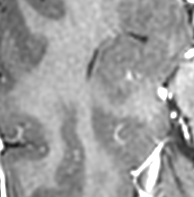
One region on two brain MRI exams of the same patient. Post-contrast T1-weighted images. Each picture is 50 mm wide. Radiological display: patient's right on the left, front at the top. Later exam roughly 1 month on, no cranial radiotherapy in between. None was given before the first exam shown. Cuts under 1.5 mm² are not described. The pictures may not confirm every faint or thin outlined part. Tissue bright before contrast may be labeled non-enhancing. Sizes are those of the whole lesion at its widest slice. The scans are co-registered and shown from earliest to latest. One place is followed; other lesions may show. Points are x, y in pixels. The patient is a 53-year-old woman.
First exam: no lesion outlined at this place.
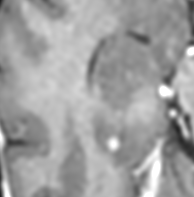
Second exam: 5 mm, 0.04 mL, (114, 142).
- The images follow a lesion in the right temporal lobe.
- On the second exam, it was not there before and measures 5 mm.